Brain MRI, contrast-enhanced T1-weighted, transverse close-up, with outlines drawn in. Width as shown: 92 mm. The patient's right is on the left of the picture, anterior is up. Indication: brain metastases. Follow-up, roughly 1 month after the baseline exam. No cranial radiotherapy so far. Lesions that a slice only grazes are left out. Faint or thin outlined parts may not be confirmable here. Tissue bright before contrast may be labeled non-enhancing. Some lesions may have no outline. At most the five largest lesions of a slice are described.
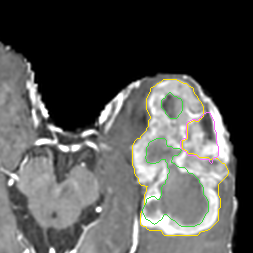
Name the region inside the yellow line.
There is outlined tumor tissue touching the cavity in the left cerebral hemisphere, measuring 58 × 35 mm. It has a part labeled non-enhancing.
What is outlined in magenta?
There is a surgical cavity in the left temporal lobe, 18 × 14 mm on this slice.
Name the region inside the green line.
The part labeled non-enhancing, 35 × 24 mm.